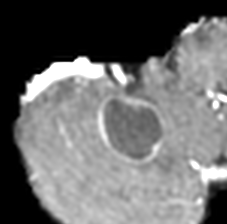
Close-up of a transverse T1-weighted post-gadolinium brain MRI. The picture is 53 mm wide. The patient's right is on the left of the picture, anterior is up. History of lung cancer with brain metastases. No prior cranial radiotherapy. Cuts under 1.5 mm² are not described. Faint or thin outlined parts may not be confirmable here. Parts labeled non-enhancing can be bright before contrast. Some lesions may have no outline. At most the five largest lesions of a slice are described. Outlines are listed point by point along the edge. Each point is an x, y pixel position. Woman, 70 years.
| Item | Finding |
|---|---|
| Lesion 1 | largely non-enhancing lesion in the right cerebellar hemisphere, 18 × 15 mm; outline 112,92 143,98 166,117 159,157 127,164 111,156 98,137 95,109 |